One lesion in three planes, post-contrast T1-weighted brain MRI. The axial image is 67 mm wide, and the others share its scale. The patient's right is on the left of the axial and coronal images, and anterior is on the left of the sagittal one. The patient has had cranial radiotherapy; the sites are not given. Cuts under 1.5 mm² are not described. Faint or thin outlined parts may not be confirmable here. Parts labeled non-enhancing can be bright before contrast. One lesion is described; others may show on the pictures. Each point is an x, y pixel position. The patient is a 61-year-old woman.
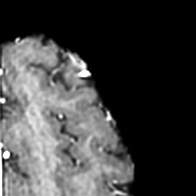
Axial: 7 × 3 mm, (75, 59).
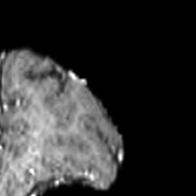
Coronal: 6 × 2 mm, (69, 73).
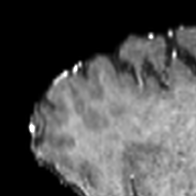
Sagittal: 6 × 2 mm, (65, 74).
{"lesion": "enhancing lesion at the surface of the left frontal lobe", "size": "7 × 3 mm axial, 5 mm high, 0.05 mL"}